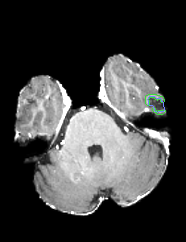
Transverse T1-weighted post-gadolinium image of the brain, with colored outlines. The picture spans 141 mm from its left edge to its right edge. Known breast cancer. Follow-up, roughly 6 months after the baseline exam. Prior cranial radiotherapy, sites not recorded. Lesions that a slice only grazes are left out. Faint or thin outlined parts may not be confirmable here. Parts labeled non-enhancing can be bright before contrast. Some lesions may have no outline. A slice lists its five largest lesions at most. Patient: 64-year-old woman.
Green: tumor; blue: surgical cavity.
Postoperative cavity in the left temporal lobe, 15 × 9 mm. Enhancement along the surgical cavity over the left temporal region measures 18 mm from end to end in two parts.